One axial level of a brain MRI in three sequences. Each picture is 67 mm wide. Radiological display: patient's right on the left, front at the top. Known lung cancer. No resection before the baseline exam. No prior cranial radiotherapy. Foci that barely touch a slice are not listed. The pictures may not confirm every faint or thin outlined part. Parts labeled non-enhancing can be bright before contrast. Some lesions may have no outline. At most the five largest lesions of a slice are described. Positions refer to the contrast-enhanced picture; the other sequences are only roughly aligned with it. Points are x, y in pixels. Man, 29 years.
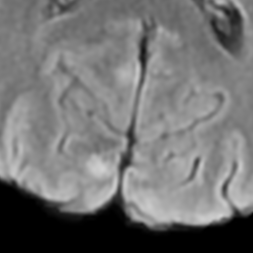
FLAIR image.
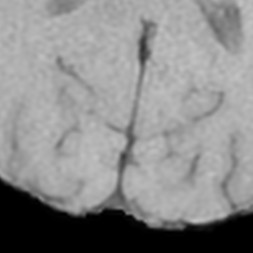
Unenhanced T1-weighted image.
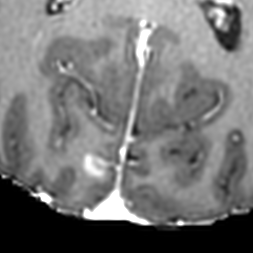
T1-weighted post-gadolinium image.
There is an enhancing lesion in the right parieto-occipital region, measuring 8 × 7 mm. In the picture: (95, 166).